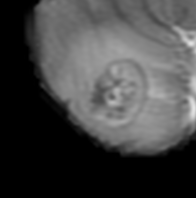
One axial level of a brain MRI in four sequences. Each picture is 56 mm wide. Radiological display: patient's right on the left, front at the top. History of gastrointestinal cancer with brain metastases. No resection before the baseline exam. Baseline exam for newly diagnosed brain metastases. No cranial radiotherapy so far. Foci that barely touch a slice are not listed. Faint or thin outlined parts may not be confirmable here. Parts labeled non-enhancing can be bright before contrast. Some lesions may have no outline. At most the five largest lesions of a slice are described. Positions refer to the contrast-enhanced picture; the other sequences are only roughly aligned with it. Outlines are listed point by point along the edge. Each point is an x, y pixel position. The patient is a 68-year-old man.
T2-weighted image.
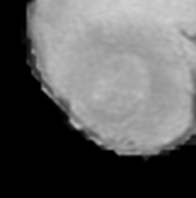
Unenhanced T1-weighted image.
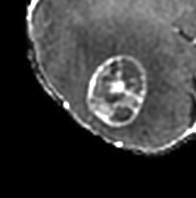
Post-contrast T1-weighted image.
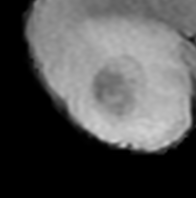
FLAIR image.
Findings: There is an enhancing mass in the right cerebellar hemisphere, measuring 22 × 17 mm. It is ring-enhancing. Surrounding edema measures 34 × 29 mm on this slice. In the picture: outline 129,53 146,64 146,102 126,129 109,129 85,105 85,86 101,60.
Impression: Enhancing mass in the right cerebellar hemisphere.